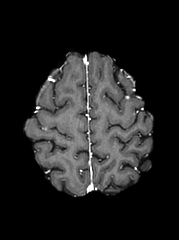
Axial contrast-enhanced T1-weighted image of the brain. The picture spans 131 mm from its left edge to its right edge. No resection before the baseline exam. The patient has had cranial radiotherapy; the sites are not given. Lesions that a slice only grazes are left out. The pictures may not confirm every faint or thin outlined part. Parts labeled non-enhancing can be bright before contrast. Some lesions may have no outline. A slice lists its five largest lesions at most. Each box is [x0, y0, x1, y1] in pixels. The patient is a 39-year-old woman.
Findings: Three lesions are outlined on this slice. There is an enhancing metastasis in the right frontoparietal region, measuring 3 mm. Position: box [44, 127, 48, 131]. There is an enhancing metastasis in the left frontal lobe, measuring 4 mm. In the picture: box [125, 96, 130, 100]. In the left frontal lobe there is a poorly enhancing lesion, 2 mm. In the picture: box [133, 113, 135, 115].
Impression: Multiple brain metastases.